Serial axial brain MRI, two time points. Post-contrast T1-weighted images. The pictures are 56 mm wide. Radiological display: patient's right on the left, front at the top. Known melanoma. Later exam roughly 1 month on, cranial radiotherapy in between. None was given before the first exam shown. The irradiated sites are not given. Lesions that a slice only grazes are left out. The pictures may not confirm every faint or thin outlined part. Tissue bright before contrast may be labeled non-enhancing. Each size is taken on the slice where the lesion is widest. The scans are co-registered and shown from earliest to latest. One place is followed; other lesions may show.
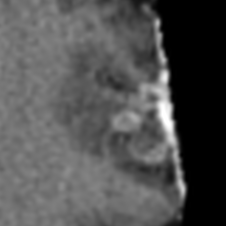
First exam: 21 × 15 mm, 1.3 mL in two parts.
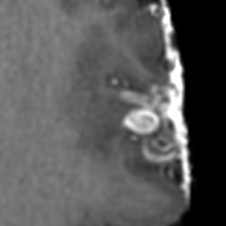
Second exam: 24 × 15 mm, 1.4 mL in three parts.
{"lesion": "enhancing tissue at the cavity margin in the left frontal lobe", "second exam": "has a volume of 1.4 mL, previously 1.3 mL"}